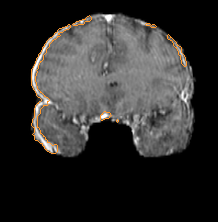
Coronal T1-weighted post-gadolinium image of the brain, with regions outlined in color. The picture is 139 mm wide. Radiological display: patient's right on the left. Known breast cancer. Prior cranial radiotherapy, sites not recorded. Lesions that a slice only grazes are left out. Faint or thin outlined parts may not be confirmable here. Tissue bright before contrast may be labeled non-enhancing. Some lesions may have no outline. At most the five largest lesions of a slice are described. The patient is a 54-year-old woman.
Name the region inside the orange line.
There is a sheet-like enhancing lesion over the right cerebral hemisphere, measuring 91 mm from end to end in two parts. Over the paramedian frontal region there is a thin, surface-based enhancing metastasis, 7 × 5 mm. Over the left cerebral hemisphere there is a thin, surface-based enhancing metastasis, 37 mm from end to end in three parts.